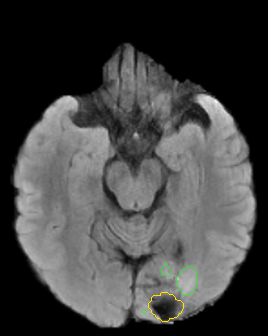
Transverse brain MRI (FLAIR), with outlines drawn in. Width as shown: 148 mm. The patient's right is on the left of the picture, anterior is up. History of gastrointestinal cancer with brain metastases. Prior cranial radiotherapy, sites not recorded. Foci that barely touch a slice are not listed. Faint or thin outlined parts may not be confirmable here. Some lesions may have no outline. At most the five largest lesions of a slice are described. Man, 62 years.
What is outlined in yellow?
A resection cavity of 19 × 16 mm lies near the tentorium on the left.
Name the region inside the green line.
Edema, covering 1.5 cm² of this slice.